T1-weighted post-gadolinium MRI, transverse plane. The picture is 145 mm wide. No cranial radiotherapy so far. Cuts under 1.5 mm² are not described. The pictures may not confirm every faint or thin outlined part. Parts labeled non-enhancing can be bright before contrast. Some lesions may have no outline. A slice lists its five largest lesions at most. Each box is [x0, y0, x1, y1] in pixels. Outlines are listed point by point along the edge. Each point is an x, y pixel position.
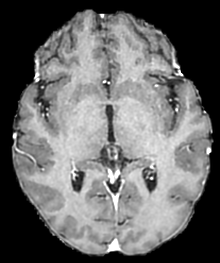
{"lesion 1": "sheet-like enhancing lesion over the right parieto-occipital region, 32 mm from end to end in three parts, faint; parts at outline 42,215 45,215 45,216 47,217 47,220 45,220 45,219 and outline 52,227 55,228 55,231 52,230 and (73, 244)", "lesion 2": "thin, surface-based enhancing metastasis over the left parieto-occipital region, 28 mm from end to end in three parts, faint; parts at outline 158,242 158,245 156,245 156,243 and outline 180,225 183,226 174,236 163,241 164,238 166,238 175,231 and outline 188,216 188,220 186,222 184,222 185,220 185,217 186,217", "lesion 3": "lesion in the left cerebral hemisphere, 4 mm, faint; (199, 193)", "lesion 4": "metastatic lesion in the left temporal lobe, 4 mm; box [202, 180, 205, 185]"}